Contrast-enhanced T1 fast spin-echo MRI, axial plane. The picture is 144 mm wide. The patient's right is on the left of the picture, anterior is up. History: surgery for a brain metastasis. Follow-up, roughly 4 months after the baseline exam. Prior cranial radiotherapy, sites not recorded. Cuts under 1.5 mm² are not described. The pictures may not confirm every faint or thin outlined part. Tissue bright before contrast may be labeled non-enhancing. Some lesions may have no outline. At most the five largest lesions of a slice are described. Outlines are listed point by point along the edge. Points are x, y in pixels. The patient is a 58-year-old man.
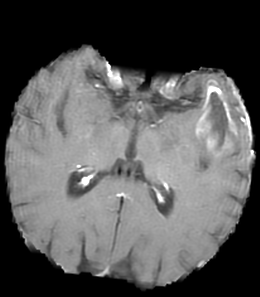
Enhancing tissue at the cavity margin, 36 × 16 mm, lies in the left temporal lobe. Position: outline 215,84 224,90 232,105 231,134 228,143 221,149 212,143 205,121 206,95 209,87.